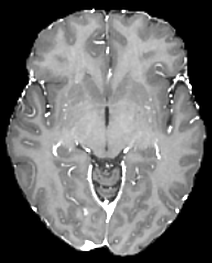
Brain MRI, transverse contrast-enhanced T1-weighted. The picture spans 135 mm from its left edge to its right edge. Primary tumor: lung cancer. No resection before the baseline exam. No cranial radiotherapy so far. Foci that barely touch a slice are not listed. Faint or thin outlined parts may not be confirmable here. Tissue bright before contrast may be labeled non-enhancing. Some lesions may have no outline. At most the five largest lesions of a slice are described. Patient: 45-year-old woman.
Near the tentorium on the right there is an enhancing lesion, 6 × 4 mm.